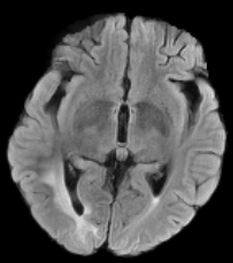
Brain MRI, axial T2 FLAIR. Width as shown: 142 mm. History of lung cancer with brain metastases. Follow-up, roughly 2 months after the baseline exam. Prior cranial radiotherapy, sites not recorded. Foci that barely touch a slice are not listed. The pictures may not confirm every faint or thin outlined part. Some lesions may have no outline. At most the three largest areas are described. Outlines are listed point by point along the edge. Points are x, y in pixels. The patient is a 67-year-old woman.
Edema of 51 × 20 mm surrounds an 8 × 6 mm lesion in the right occipital lobe. Extent of the bright signal: outline 50,170 55,170 63,177 63,182 73,202 74,210 78,215 80,215 84,211 85,205 90,205 92,208 89,222 81,224 81,231 84,233 86,228 92,223 99,227 99,238 91,239 86,246 81,246 75,236 75,224 73,220 63,213 54,202 54,190 44,182 44,177.